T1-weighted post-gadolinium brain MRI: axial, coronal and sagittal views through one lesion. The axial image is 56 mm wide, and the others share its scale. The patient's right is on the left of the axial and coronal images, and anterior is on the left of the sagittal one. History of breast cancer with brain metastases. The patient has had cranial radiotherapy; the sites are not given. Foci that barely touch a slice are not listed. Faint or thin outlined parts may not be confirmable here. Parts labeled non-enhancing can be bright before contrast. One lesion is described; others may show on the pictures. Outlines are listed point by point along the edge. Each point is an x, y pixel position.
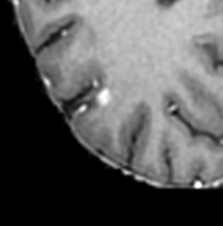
Axial: 5 × 4 mm, outline 103,88 110,89 110,104 103,107 96,103 96,95.
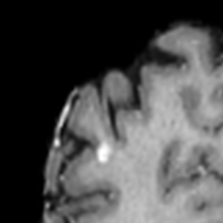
Coronal: 6 × 4 mm, outline 103,140 110,144 110,160 97,164 96,148.
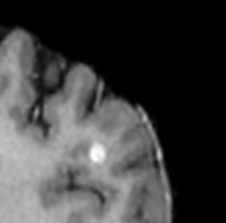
Sagittal: 6 × 5 mm, outline 94,141 105,145 104,163 92,163 88,159 88,147.
There is an enhancing metastasis in the right parieto-occipital region. Overall size: 5 × 4 mm axially, 6 mm craniocaudally; volume 0.05 mL.